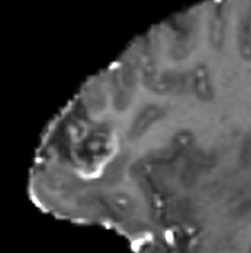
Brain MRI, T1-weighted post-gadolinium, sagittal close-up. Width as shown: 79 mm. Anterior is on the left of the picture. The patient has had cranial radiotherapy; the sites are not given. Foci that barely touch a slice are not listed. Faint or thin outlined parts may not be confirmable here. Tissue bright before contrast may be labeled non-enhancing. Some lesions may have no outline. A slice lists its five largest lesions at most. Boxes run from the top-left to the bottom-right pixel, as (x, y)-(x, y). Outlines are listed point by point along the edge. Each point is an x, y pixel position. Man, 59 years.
- There is a surgical cavity in the right frontal lobe, 22 × 21 mm on this slice. Position: box (48, 104)-(113, 172).
- Enhancing tissue at the cavity margin, 18 mm long and up to 3 mm thick, lies in the right frontal lobe. Location in the picture: outline (113, 134) (118, 137) (118, 155) (113, 162) (102, 172) (102, 177) (98, 180) (80, 180) (73, 170) (96, 171) (100, 159) (106, 157) (113, 147) (113, 142) (109, 139).